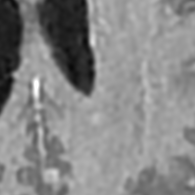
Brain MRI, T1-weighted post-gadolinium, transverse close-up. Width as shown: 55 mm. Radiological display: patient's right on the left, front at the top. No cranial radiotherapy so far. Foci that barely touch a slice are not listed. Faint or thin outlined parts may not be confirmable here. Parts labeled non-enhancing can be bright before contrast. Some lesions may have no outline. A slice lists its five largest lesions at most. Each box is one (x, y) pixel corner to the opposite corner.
{"lesion 1": "enhancing metastasis in the paramedian parietal region, 5 × 5 mm; box (44, 168) to (59, 183)", "lesion 2": "lesion in the left frontoparietal region, 4 mm, faint; box (94, 114) to (104, 126)"}